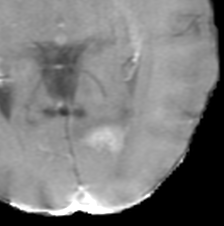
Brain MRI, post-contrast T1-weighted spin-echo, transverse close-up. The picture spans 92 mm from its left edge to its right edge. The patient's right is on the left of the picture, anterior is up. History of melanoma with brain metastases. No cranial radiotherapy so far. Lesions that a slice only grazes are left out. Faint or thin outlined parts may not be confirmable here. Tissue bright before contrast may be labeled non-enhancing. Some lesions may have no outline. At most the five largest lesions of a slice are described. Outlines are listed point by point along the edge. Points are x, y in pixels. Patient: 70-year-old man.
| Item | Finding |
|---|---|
| Lesion 1 | lesion in the left cerebral hemisphere, 17 × 14 mm, faint; outline (100, 125) (118, 125) (125, 132) (125, 147) (118, 156) (104, 156) (88, 147) (88, 134) |